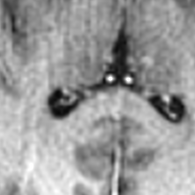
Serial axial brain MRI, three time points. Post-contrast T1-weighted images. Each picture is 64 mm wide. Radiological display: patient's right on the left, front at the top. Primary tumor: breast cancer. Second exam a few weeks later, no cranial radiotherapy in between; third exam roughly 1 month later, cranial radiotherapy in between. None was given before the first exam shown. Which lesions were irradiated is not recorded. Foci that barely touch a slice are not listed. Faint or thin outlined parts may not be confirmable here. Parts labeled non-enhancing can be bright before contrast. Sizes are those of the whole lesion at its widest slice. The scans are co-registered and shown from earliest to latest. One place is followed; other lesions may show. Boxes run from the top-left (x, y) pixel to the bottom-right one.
First exam: 5 × 4 mm, 0.02 mL, box (141, 56) to (154, 69).
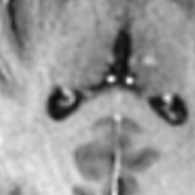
Second exam: 6 × 6 mm, 0.04 mL, faint, box (141, 54) to (156, 67).
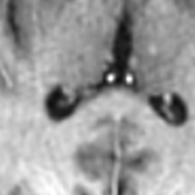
Third exam: no lesion outlined at this place.
- A lesion in the left deep gray matter is followed.
- On the second exam, it measures 6 mm against 5 mm before (volume 0.02 to 0.04 mL).
- On the third exam, it is no longer outlined (previously 6 mm).